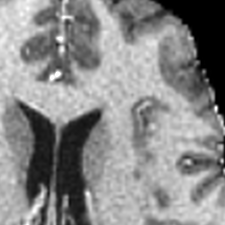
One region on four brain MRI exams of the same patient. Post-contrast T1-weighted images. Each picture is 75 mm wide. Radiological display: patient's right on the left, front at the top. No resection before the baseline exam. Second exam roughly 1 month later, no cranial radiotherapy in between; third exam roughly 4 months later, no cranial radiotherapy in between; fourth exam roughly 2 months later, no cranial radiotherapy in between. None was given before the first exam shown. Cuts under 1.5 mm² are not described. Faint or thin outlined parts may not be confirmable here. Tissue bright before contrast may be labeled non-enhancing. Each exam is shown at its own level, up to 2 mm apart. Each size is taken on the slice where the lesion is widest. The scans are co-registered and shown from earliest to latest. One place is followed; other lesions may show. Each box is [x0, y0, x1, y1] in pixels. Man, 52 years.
First exam: 3 mm, 0.007 mL, box [148, 123, 155, 129].
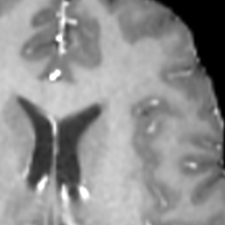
Second exam: 4 mm, 0.02 mL, box [148, 124, 155, 134].
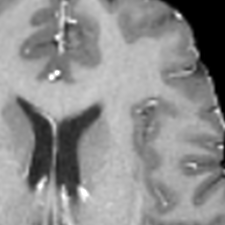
Third exam: 3 mm, 0.01 mL, faint, box [148, 127, 154, 133].
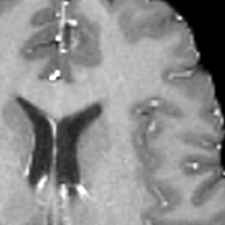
Fourth exam: 4 mm, 0.006 mL, box [148, 122, 154, 131].
Findings: Target: a metastasis in the left fronto-insular region. On the second exam, it measures 4 mm, previously 3 mm (volume 0.007 to 0.02 mL). On the third exam, it measures 3 mm against 4 mm before (volume 0.02 to 0.01 mL). On the fourth exam, it measures 4 mm against 3 mm before (volume 0.01 to 0.006 mL).